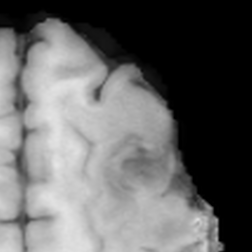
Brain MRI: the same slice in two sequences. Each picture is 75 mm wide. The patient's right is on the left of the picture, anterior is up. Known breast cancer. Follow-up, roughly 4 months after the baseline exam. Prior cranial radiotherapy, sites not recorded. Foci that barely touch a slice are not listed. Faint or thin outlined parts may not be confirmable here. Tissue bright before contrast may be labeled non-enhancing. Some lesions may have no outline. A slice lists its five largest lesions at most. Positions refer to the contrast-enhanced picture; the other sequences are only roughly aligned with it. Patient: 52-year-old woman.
Unenhanced T1-weighted image.
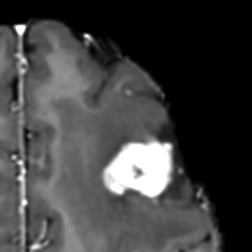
Contrast-enhanced T1-weighted image.
An enhancing mass in the left frontal lobe measures 24 × 19 mm. It is partly non-enhancing.